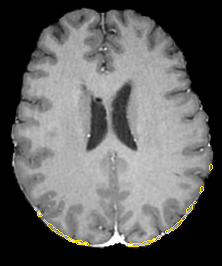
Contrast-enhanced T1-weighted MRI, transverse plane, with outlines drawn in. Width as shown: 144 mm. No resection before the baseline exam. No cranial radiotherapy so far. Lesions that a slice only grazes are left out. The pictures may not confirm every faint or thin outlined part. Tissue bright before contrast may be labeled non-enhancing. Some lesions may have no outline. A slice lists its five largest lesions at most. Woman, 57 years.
Yellow: tumor.
There is a sheet-like enhancing lesion over the right parieto-occipital region, measuring 41 mm from end to end in three parts. A sheet-like enhancing lesion, 62 mm from end to end in five parts, lies over the left parieto-occipital region. A poorly enhancing lesion, 3 mm, lies at the surface of the left parietal region.